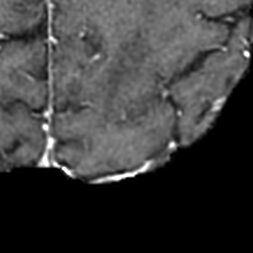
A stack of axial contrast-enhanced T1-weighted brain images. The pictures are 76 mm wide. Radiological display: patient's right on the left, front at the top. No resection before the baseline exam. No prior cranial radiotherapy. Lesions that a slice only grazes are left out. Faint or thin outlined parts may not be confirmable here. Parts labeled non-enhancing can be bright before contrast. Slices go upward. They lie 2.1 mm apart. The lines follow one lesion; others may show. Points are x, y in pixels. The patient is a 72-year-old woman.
Slice 1: the lesion has no outline here.
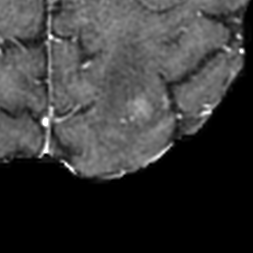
Slice 2: 8 × 7 mm, (140, 108).
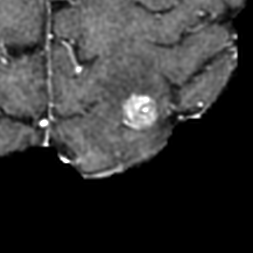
Slice 3: 12 × 11 mm, (141, 109).
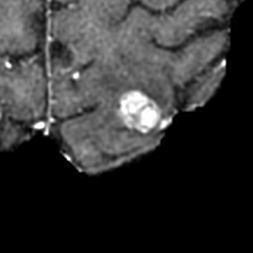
Slice 4: 14 × 13 mm, (138, 112).
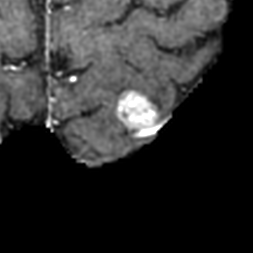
Slice 5: 14 × 12 mm, (134, 109).
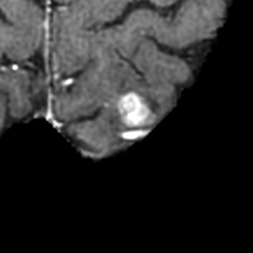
Slice 6: 13 × 11 mm, (132, 109).
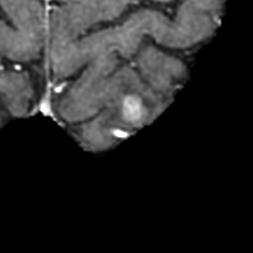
Slice 7: 11 × 8 mm, (131, 107).
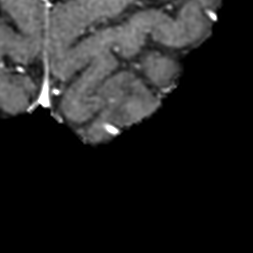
Slice 8: 7 × 5 mm, faint, (134, 109).
Findings: The images show an enhancing metastasis in the left parietal lobe. Overall size: 14 × 13 mm axially, 13 mm craniocaudally; volume 1.1 mL.